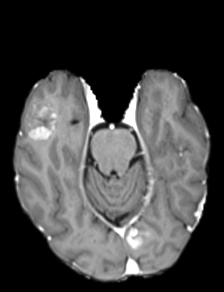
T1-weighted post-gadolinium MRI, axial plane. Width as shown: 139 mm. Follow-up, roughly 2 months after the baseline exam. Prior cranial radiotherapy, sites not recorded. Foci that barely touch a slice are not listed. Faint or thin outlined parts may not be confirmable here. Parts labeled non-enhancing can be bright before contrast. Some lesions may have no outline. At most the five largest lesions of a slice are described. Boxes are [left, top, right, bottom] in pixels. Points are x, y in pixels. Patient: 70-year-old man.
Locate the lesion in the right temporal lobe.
Box [26, 101, 57, 140].
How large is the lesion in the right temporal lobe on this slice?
About 26 × 20 mm.
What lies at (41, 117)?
There is a metastasis in the right temporal lobe, measuring 26 × 20 mm. It has a part labeled non-enhancing.